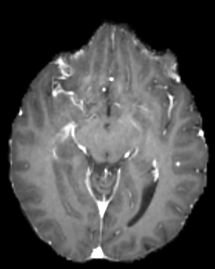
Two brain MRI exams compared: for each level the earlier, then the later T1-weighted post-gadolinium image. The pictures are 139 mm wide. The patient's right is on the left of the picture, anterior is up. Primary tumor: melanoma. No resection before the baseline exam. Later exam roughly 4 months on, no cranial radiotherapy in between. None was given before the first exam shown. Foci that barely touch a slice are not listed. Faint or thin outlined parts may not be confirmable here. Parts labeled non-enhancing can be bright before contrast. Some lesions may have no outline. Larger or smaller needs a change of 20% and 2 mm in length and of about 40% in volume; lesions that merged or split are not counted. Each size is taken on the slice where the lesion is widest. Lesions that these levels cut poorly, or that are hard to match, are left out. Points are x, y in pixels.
Level 1, earlier: lesion in the left temporal lobe, 5 mm, (178, 164).
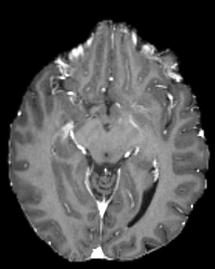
Level 1, later: the lesion in the left temporal lobe is no longer outlined (previously 5 mm).
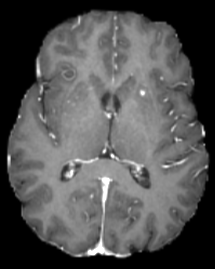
Level 2, earlier: lesion in the left deep gray matter, 11 mm, (142, 92); lesion in the left fronto-insular region, 3 mm, (161, 77).
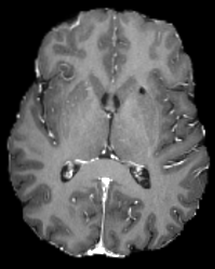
Level 2, later: the lesion in the left deep gray matter has shrunk from 11 to 3 mm (volume 0.13 to 0.01 mL), (143, 85); the lesion in the left fronto-insular region measures 2 mm, previously 3 mm (volume 0.01 to 0.007 mL), (160, 78).
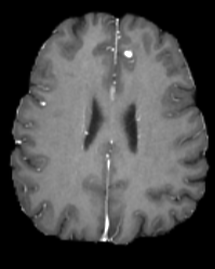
Level 3, earlier: lesion in the left frontal lobe, 10 mm, (128, 53); lesion in the right frontal lobe, 4 mm, (44, 104).
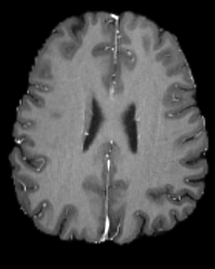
Level 3, later: the lesion in the left frontal lobe decreased from 10 to 4 mm (volume 0.17 to 0.009 mL), (129, 52); the lesion in the right frontal lobe has no outline now; it measured 4 mm.
{"changes": "two smaller, two no longer outlined"}